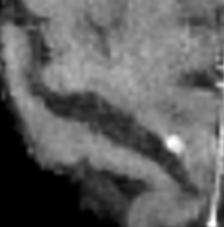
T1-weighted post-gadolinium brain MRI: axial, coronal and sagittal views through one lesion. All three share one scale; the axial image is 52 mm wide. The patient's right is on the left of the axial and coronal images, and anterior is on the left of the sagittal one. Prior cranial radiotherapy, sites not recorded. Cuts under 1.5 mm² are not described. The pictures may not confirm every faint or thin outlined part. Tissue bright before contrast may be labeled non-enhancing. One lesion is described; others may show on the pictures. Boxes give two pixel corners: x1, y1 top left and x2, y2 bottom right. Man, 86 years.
Axial: 6 × 5 mm, box x1=162 y1=134 x2=186 y2=155.
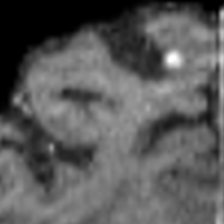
Coronal: 5 × 5 mm, box x1=162 y1=50 x2=184 y2=69.
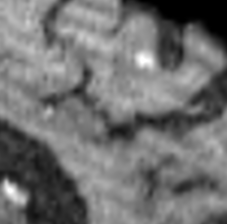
Sagittal: 6 × 5 mm, box x1=134 y1=50 x2=155 y2=69.
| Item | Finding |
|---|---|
| Lesion | enhancing nodule in the right frontoparietal region |
| Size | 6 × 5 mm axial, 4 mm high, 0.06 mL |